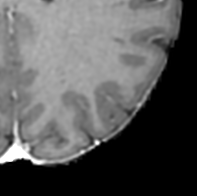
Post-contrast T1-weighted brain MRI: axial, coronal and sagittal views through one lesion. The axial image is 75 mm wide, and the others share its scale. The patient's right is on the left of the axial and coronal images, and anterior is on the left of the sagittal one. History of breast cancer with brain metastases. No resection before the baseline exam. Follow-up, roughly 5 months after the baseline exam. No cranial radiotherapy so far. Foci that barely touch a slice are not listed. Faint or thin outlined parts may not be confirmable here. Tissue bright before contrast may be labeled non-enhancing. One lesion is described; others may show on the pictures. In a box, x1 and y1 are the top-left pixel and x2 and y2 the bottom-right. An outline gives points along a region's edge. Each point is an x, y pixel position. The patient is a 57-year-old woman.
Axial: 62 mm from end to end in five parts, faint, largest parts at outline 90,145 93,145 93,149 86,154 83,154 78,158 69,160 62,164 37,165 39,160 53,160 57,158 67,158 72,154 77,154 80,151 85,150 and (124, 124) and outline 147,90 151,90 151,92 147,97 147,100 144,103 143,106 138,109 138,112 134,115 134,112 137,108 136,105 137,103 143,97.
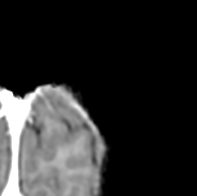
Coronal: 35 × 9 mm, outline 46,84 54,87 64,86 72,92 74,98 88,111 93,122 97,125 106,150 101,149 101,139 90,130 91,124 83,119 82,115 69,106 66,101 58,99 59,94 43,94 42,96 37,94 36,89.
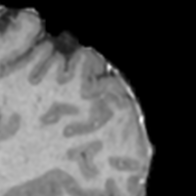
Sagittal: 42 mm from end to end in three parts, faint, parts at outline 114,68 119,70 122,77 132,88 136,99 141,106 141,115 136,110 136,105 132,100 130,93 123,87 123,80 117,76 and box x1=141 y1=116 x2=145 y2=130 and box x1=145 y1=131 x2=153 y2=152.
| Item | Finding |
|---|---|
| Lesion | sheet-like enhancing lesion over the left parieto-occipital region |
| Size | 62 mm in the axial plane and 46 mm in height, 1.4 mL |